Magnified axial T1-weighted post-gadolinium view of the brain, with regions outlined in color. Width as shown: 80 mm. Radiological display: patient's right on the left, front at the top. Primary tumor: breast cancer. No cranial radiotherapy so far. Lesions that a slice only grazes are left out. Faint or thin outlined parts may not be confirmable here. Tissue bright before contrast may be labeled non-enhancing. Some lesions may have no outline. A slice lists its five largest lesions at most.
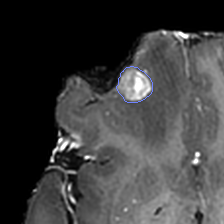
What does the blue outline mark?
A metastasis in the right frontal lobe measures 13 × 12 mm.